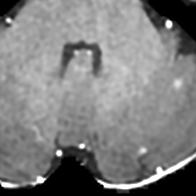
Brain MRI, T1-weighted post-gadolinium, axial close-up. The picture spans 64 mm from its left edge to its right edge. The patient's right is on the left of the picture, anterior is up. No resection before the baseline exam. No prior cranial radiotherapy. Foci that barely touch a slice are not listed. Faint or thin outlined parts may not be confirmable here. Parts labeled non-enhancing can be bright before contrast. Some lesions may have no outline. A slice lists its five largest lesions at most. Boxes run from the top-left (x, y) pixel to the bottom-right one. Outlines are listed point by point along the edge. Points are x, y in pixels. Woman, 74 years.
{"lesion 1": "enhancing nodule in the left cerebellar hemisphere, 4 mm; box (138, 146) to (148, 157)", "lesion 2": "enhancing nodule in the left cerebellar hemisphere, 6 × 4 mm; outline 179,75 184,78 186,85 176,93 171,83"}